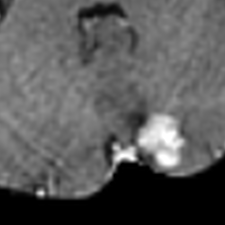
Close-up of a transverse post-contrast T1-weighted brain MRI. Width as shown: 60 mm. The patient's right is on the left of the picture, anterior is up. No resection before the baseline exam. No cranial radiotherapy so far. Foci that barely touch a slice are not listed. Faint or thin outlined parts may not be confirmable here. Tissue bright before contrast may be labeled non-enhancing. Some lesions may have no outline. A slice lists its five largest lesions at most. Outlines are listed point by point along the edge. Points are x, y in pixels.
An enhancing lesion in the left cerebellar hemisphere measures 16 × 13 mm. Position: outline (153, 112) (174, 115) (181, 124) (184, 149) (179, 166) (161, 168) (153, 158) (143, 155) (134, 141) (134, 132).